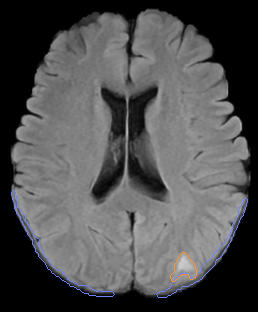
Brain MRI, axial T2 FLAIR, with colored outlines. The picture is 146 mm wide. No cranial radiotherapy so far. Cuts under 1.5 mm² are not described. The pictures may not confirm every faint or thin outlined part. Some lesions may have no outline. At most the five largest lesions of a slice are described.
Blue: tumor; orange: edema.
Findings: Two lesions are outlined on this slice. A lesion, 82 mm long and up to 4 mm thick, lies over the right parieto-occipital region. There is a lesion over the left cerebral hemisphere, measuring 75 mm long and up to 7 mm thick. T2/FLAIR-bright signal of 17 × 14 mm, in keeping with edema, is outlined beside it.